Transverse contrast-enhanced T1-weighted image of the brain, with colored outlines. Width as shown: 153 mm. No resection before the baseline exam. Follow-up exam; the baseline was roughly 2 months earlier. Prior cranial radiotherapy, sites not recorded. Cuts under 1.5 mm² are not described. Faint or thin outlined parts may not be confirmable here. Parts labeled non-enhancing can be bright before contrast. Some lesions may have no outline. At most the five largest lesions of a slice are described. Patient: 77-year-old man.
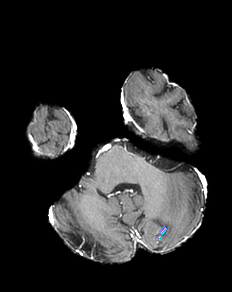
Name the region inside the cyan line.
A ring-enhancing metastasis in the left cerebellar hemisphere measures 9 × 3 mm in two parts. It is ring-enhancing.
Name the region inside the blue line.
The non-enhancing core, 4 mm.